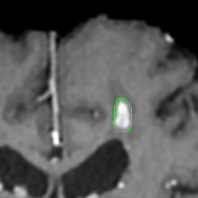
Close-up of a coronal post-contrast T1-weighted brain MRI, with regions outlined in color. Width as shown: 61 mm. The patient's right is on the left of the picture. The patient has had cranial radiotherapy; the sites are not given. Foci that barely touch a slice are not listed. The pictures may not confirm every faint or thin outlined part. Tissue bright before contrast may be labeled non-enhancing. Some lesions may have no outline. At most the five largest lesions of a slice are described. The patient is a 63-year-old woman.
Green: tumor.
- An enhancing nodule in the left frontoparietal region measures 10 × 7 mm.